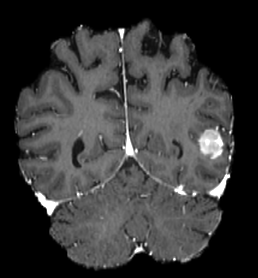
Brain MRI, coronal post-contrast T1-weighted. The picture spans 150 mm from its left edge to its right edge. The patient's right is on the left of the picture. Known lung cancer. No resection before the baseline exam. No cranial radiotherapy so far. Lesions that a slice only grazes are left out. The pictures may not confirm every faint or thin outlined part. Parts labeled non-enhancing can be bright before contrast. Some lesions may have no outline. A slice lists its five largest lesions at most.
- There is a metastatic lesion in the left temporoparietal region, measuring 18 × 16 mm.